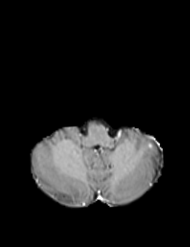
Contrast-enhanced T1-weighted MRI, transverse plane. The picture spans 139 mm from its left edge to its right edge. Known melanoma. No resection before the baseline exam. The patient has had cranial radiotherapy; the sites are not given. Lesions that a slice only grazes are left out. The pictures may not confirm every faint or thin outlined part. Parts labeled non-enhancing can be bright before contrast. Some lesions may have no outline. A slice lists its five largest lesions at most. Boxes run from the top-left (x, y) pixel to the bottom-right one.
A metastasis, 4 mm, lies in the left cerebellar hemisphere. Location in the picture: box (147, 143) to (152, 148).